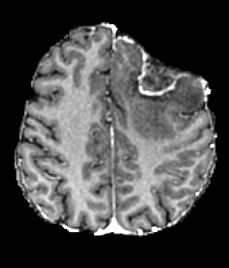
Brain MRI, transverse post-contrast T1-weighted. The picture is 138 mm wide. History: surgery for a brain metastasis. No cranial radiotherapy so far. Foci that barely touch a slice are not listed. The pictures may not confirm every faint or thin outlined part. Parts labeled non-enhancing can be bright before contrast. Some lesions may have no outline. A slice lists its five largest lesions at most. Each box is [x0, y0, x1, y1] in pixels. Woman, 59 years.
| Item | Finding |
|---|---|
| Cavity | in the left frontal lobe, 31 × 30 mm; box [137, 54, 185, 103] |